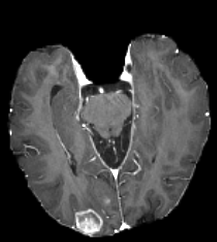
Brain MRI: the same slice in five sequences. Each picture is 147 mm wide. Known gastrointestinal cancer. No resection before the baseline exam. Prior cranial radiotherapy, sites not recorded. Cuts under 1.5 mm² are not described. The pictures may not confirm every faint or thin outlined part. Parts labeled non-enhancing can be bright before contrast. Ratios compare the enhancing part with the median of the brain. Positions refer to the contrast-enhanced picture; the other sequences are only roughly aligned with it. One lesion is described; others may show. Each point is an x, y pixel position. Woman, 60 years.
Contrast-enhanced T1-weighted image.
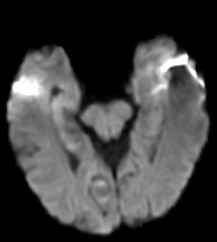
Diffusion-weighted image.
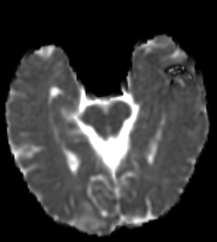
ADC map.
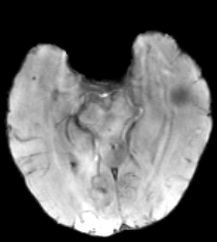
Susceptibility-weighted image.
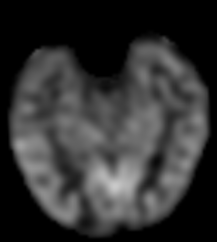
ASL perfusion image.
In the right parieto-occipital region there is a lesion, 21 × 18 mm. It has a part labeled non-enhancing. Position: (88, 222). There is no marked susceptibility signal loss in it.